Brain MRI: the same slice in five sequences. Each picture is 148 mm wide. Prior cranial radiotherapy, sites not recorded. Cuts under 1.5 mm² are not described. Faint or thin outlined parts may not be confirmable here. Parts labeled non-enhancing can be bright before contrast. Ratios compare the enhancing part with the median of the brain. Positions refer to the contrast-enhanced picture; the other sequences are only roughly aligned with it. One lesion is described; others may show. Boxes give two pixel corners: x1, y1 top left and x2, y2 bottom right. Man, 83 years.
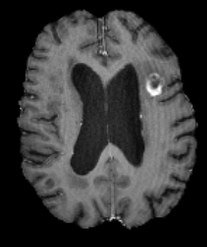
Post-contrast T1-weighted image.
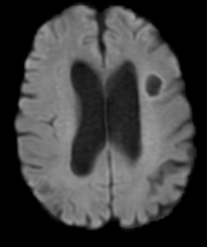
Diffusion-weighted image.
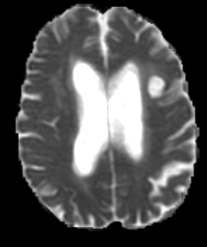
ADC map.
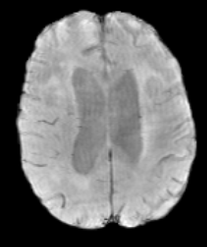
Susceptibility-weighted image.
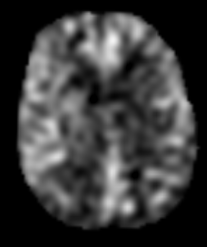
ASL perfusion image.
An enhancing lesion, 17 × 14 mm, lies in the left frontal lobe. It is ring-enhancing. Location in the picture: box x1=145 y1=73 x2=164 y2=96. The ADC of the enhancing part is about 1.9 times that of brain. There is no marked susceptibility signal loss in it. The ASL signal of the enhancing part is about 0.8 times that of brain.